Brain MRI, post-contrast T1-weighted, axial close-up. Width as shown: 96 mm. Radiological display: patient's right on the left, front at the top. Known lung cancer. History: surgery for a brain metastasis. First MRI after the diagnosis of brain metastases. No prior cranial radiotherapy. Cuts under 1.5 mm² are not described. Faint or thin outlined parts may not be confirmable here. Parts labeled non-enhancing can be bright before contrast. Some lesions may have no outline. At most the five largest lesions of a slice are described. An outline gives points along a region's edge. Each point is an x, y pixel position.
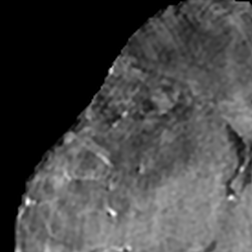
{"cavity": "in the right fronto-insular region, 34 × 23 mm; outline 114,63 154,82 177,85 178,99 164,113 139,119 106,119 97,115 90,108 90,102 104,85"}